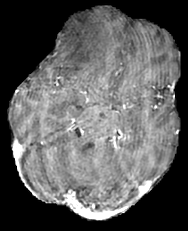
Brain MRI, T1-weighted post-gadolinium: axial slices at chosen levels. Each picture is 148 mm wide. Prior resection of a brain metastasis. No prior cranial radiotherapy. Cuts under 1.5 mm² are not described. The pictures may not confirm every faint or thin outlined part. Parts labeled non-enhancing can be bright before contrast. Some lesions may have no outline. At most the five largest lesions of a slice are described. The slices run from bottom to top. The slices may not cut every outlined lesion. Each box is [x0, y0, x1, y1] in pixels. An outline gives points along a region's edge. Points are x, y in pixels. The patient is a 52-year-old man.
Slice 1: No lesion marked on this slice.
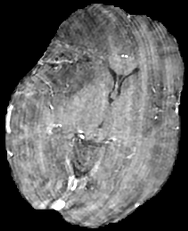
Slice 2: Surgical cavity in the right fronto-insular region, 36 × 23 mm.
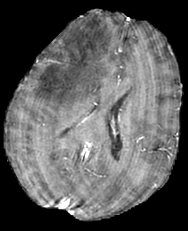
Slice 3: No metastasis recorded here.
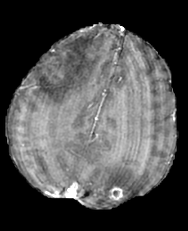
Slice 4: Enhancing lesion in the left parieto-occipital region, 13 × 12 mm.
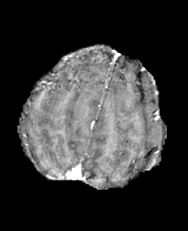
Slice 5: No lesion marked on this slice.
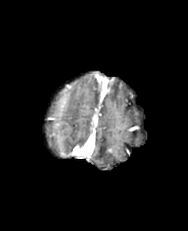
Slice 6: Enhancing nodule in the left parietal lobe, 3 mm.
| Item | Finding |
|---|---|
| Metastases | 2, total 0.70 mL |
| Largest by volume | 13 × 12 mm in the left parieto-occipital region |
| Cavity | in the right fronto-insular region, 36 × 23 mm, with no outlined tumor touching it |